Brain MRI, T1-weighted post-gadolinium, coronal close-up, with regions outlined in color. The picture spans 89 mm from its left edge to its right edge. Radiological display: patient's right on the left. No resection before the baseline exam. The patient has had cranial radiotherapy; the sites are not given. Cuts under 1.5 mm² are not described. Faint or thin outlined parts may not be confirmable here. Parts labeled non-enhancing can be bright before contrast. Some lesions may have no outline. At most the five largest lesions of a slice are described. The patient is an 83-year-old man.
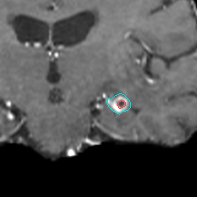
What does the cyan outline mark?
There is a metastatic lesion in the left cerebral hemisphere, measuring 11 × 9 mm. Its center does not enhance.
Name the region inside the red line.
The non-enhancing core, 4 mm.